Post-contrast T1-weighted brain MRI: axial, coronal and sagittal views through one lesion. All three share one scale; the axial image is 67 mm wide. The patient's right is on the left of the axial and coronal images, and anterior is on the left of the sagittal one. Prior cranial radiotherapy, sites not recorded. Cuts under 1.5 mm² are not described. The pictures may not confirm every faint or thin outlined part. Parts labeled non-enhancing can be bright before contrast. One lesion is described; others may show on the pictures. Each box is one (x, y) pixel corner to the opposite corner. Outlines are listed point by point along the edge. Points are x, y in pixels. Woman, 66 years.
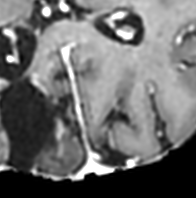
Axial: 7 × 6 mm, outline 58,122 65,123 69,136 56,141 55,124.
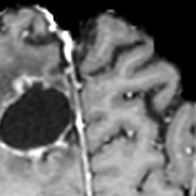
Coronal: 4 mm, box (54, 139) to (67, 146).
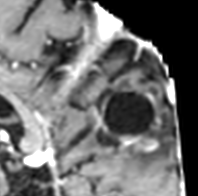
Sagittal: 6 × 3 mm, outline 123,138 138,140 128,146 120,146.
- The images show enhancing tissue at the cavity margin in the right parieto-occipital region.
- It extends over 7 mm in the axial plane and 2 mm in height; volume 0.04 mL.